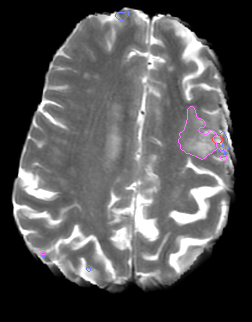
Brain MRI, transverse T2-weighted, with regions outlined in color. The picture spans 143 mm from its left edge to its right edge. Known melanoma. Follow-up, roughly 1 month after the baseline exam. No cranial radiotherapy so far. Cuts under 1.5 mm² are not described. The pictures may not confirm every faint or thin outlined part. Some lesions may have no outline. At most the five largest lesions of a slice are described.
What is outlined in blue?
A metastasis in the right parietal lobe measures 2 mm. In the right parietal lobe there is a metastasis, 3 mm. A metastasis at the surface of the right frontal lobe measures 7 × 5 mm. Outlined tumor tissue, 14 × 7 mm in three parts, lies in the left frontal lobe.
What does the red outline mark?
Postoperative cavity in the left frontal lobe, 5 × 5 mm.
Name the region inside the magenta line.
Edema, covering 3.4 cm² of this slice.